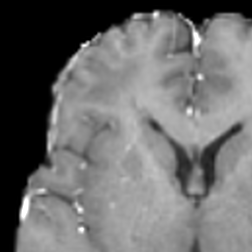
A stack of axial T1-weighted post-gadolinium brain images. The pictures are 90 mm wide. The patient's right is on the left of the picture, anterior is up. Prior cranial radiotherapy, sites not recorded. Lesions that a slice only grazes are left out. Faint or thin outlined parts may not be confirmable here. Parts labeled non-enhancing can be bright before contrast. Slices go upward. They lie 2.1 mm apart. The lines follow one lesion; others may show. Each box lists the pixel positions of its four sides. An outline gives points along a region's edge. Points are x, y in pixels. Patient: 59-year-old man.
Slice 1: the lesion has no outline here.
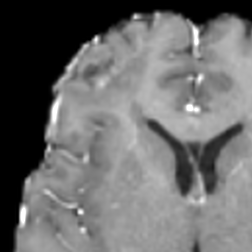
Slice 2: 11 mm long and up to 4 mm thick, faint, box left=96, top=66, right=117, bottom=91.
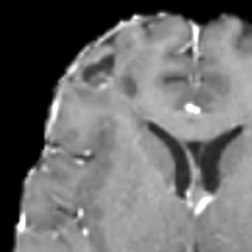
Slice 3: 7 × 4 mm, faint, box left=97, top=77, right=115, bottom=91.
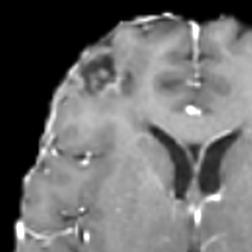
Slice 4: 10 mm long and up to 3 mm thick, faint, outline (117, 77) (121, 79) (120, 91) (112, 90) (102, 97) (97, 96) (98, 91) (103, 89) (106, 85) (113, 83).
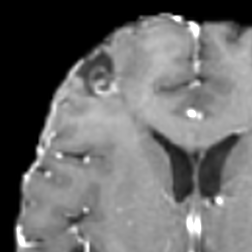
Slice 5: 8 × 4 mm, box left=96, top=83, right=117, bottom=97.
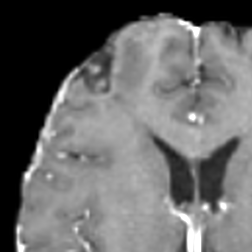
Slice 6: the lesion has no outline here.
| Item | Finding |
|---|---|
| Lesion | enhancing tissue at the cavity margin in the right frontal lobe |
| Size | 11 mm in the axial plane and 9 mm in height, 0.18 mL |